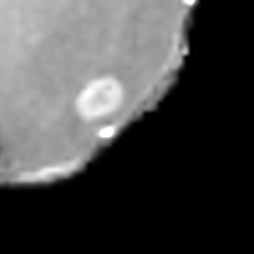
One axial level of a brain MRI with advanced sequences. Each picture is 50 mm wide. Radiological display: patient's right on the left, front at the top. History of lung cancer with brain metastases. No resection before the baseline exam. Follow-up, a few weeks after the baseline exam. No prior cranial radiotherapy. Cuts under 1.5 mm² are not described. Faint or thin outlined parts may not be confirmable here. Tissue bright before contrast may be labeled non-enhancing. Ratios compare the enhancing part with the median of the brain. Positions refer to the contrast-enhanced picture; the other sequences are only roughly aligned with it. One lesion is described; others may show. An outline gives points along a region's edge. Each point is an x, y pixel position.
T1-weighted post-gadolinium image.
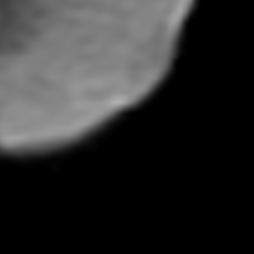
Diffusion-weighted image.
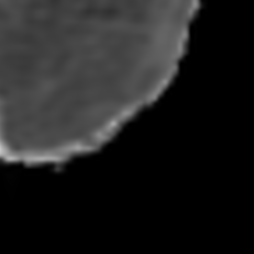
ADC map.
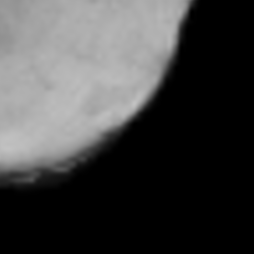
Susceptibility-weighted image.
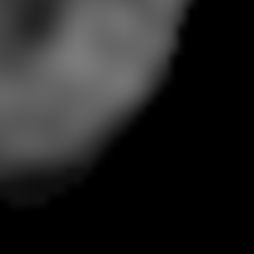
ASL perfusion image.
An enhancing nodule, 11 × 8 mm, lies in the left cerebellar hemisphere. It is partly non-enhancing. Location in the picture: outline (100, 76) (122, 81) (122, 103) (107, 122) (81, 122) (76, 113) (76, 93) (88, 80). The ADC of the enhancing part is about 0.9 times that of brain. There is no marked susceptibility signal loss in it. The ASL signal of the enhancing part is about 1.4 times that of brain.